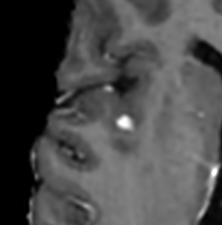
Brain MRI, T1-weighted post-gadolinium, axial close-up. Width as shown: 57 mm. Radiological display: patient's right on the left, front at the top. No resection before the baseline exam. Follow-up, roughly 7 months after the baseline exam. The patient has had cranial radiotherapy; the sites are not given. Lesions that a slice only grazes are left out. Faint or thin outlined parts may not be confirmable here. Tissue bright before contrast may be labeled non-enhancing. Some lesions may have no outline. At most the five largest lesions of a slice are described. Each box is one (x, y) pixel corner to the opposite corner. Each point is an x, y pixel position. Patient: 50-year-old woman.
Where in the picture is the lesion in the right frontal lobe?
Box (114, 114) to (134, 131).
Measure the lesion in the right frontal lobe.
About 5 × 4 mm.
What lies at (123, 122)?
An enhancing nodule in the right frontal lobe measures 5 × 4 mm.